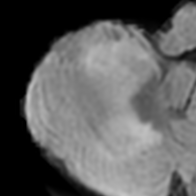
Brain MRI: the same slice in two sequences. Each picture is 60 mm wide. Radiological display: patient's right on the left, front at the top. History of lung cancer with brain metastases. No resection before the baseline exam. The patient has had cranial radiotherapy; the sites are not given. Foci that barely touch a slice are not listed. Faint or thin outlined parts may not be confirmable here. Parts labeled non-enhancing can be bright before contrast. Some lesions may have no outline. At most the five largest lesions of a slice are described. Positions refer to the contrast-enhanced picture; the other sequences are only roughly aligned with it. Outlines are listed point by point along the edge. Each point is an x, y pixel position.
T2 FLAIR image.
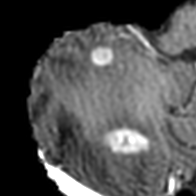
T1-weighted post-gadolinium image.
There is an enhancing lesion in the right cerebellar hemisphere, measuring 8 × 8 mm. Surrounding edema measures 20 × 11 mm on this slice. Position: outline 93,47 112,47 112,64 105,68 93,65 90,62 90,51. An enhancing metastasis, 15 × 9 mm, lies in the right cerebellar hemisphere. T2/FLAIR-bright signal of 17 × 9 mm, in keeping with edema, is outlined beside it. Position: outline 116,129 131,129 147,136 150,140 149,151 137,154 112,153 104,144 104,136 107,131.